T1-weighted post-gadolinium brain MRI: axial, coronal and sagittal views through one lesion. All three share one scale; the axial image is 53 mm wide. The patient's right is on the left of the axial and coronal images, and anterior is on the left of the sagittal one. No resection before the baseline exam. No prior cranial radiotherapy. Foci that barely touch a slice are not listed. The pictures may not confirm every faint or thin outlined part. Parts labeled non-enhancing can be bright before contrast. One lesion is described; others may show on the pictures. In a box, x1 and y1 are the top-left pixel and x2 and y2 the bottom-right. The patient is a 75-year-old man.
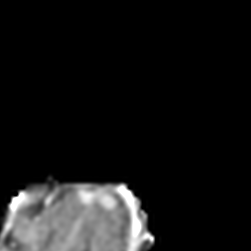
Axial: 7 × 4 mm in two parts, parts at box x1=81 y1=192 x2=94 y2=204 and box x1=101 y1=195 x2=114 y2=207.
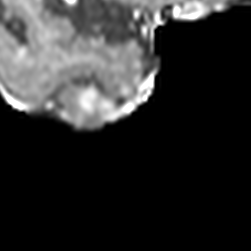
Coronal: 7 × 5 mm in two parts, parts at box x1=79 y1=91 x2=97 y2=113 and box x1=102 y1=101 x2=111 y2=111.
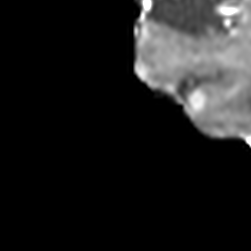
Sagittal: 4 mm, box x1=190 y1=92 x2=206 y2=111.
There is a metastasis in the right temporal lobe. Overall size: 7 × 4 mm axially, 5 mm craniocaudally; volume 0.04 mL.